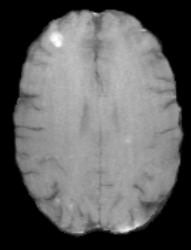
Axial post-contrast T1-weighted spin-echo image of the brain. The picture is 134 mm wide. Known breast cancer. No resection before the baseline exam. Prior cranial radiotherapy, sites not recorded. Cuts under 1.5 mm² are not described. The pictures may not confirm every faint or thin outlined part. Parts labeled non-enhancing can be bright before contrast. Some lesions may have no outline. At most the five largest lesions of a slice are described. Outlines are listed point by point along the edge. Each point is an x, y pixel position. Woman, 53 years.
Findings: There is an enhancing lesion in the right frontal lobe, measuring 11 × 8 mm. Position: outline 54,33 57,33 58,37 63,41 63,43 61,44 61,47 60,48 57,48 57,47 55,46 55,44 53,41 50,41 50,38. In the right parieto-occipital region there is a poorly enhancing lesion, 6 × 6 mm. In the picture: outline 70,202 74,202 75,204 74,210 68,209 68,203.
Impression: Multiple brain metastases.